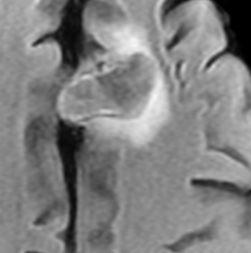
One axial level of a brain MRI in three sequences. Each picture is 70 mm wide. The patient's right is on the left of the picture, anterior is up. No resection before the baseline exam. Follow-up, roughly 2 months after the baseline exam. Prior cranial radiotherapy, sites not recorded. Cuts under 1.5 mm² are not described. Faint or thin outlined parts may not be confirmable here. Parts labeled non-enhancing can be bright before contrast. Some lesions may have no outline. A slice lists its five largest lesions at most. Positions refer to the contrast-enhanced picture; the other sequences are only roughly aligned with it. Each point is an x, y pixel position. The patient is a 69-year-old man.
T2 FLAIR image.
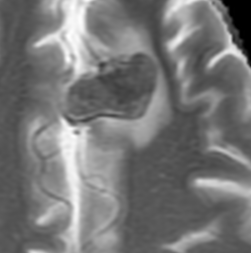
T2-weighted image.
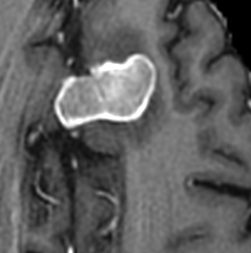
Contrast-enhanced T1-weighted image.
- A metastatic lesion in the left frontal lobe measures 32 × 21 mm. It has a part labeled non-enhancing. Bright T2/FLAIR signal (edema or treatment change) of 36 × 24 mm surrounds it. Position: (121, 91).